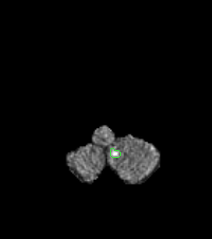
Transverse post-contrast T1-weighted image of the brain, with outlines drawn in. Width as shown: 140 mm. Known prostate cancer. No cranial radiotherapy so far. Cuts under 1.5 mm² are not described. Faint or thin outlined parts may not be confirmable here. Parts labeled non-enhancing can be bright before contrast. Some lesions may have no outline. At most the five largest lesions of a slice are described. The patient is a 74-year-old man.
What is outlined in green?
In the left medial cerebellum there is an enhancing metastasis, 7 × 6 mm.